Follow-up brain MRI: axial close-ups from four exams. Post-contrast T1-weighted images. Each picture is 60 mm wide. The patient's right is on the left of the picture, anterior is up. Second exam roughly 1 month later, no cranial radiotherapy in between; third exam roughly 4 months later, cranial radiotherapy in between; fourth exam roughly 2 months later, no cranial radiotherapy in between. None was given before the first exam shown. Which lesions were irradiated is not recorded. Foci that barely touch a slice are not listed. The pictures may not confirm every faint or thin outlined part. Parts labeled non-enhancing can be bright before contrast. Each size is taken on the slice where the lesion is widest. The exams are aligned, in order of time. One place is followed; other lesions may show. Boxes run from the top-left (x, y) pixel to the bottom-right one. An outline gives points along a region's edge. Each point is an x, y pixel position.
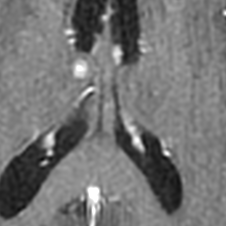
First exam: 6 × 5 mm, 0.07 mL, outline 76,58 87,62 87,75 83,79 73,77 71,64.
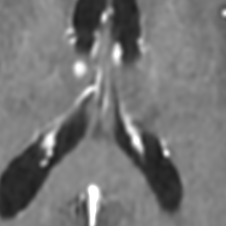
Second exam: 6 × 4 mm, 0.07 mL, outline 76,57 87,59 87,75 83,79 73,77 71,63.
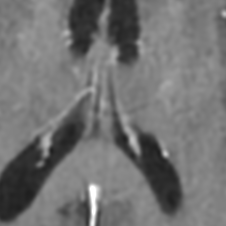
Third exam: 3 mm, 0.005 mL, faint, box (71, 66) to (79, 75).
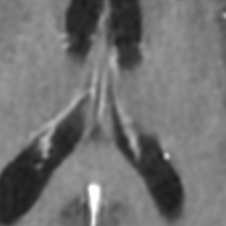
Fourth exam: no lesion outlined at this place.
A metastasis near the midline is followed. On the second exam, it measures about the same, 6 mm. On the third exam, it is smaller: 3 mm, previously 6 mm. On the fourth exam, it has no outline now; it measured 3 mm.